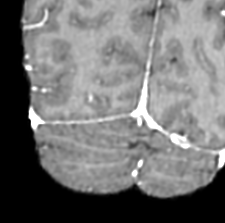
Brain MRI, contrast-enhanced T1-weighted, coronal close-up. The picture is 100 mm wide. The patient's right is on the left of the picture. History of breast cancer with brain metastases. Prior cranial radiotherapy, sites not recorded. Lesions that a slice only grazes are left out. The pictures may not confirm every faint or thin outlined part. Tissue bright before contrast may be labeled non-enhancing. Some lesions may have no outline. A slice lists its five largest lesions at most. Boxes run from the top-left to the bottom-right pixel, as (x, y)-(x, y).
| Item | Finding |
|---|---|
| Lesion 1 | faint lesion in the right temporo-occipital region, 6 × 4 mm; box (87, 91)-(97, 103) |